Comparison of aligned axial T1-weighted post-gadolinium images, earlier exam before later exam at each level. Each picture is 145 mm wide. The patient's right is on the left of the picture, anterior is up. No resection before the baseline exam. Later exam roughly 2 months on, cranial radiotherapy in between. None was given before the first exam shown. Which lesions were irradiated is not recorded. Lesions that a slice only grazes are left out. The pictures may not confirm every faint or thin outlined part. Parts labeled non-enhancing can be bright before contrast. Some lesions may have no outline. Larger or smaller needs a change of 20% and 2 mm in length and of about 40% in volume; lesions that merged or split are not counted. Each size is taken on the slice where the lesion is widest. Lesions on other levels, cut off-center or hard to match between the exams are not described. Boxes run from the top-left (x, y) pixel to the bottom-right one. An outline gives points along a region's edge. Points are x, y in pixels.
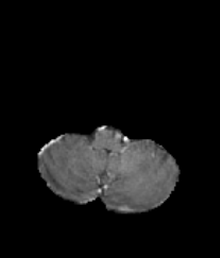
Level 1, earlier: lesion in the left cerebellar hemisphere, 10 mm, outline 121,206 127,206 130,209 132,210 118,210 118,207 120,207.
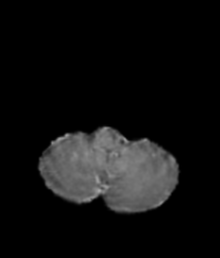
Level 1, later: the lesion in the left cerebellar hemisphere has shrunk from 10 to 4 mm, box (122, 207) to (129, 210).
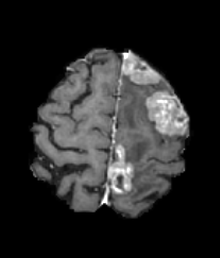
Level 2, earlier: lesion in the left frontal lobe, 35 mm, outline 156,91 170,92 187,114 188,127 183,135 163,135 149,120 145,99; lesion in the left frontoparietal region, 36 mm, outline 117,143 125,148 125,161 133,165 132,191 125,194 113,192 107,177 111,163 117,158 115,156; lesion in the left frontal lobe, 33 mm, outline 129,53 135,53 137,57 141,58 151,68 153,68 159,74 159,82 151,83 150,85 136,85 135,83 131,82 131,80 126,75 122,74 122,65 124,64 124,59, leaving out outline 138,64 141,64 141,66 142,67 145,67 145,69 144,69 143,71 141,71 140,69 136,68 136,65.
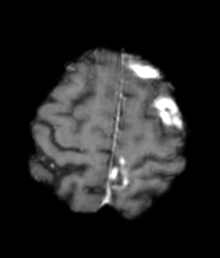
Level 2, later: the lesion in the left frontal lobe has shrunk from 35 to 27 mm, outline 161,95 167,96 176,103 181,114 181,119 183,120 182,130 174,126 163,126 158,111 153,108 153,100; the lesion in the left frontoparietal region has shrunk from 36 to 25 mm (volume 9.1 to 2.7 mL), outline 120,156 124,156 124,160 126,161 126,164 124,165 124,167 128,171 128,178 130,183 124,190 119,191 114,189 114,184 110,179 110,172 114,166 117,167 120,166 119,164; the lesion in the left frontal lobe measures 29 mm, previously 33 mm (volume 8.3 to 3.0 mL), outline 130,56 134,57 136,60 139,60 146,66 152,67 154,70 158,71 159,75 161,76 161,81 156,81 155,79 141,79 135,77 130,70 126,70 124,68 124,63 129,59.
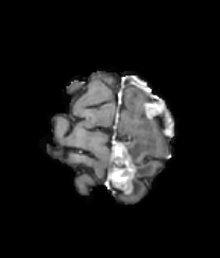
Level 3, earlier: lesion in the left frontoparietal region, 36 mm, outline 115,142 129,143 128,152 136,167 133,191 129,195 115,188 109,178 114,164.
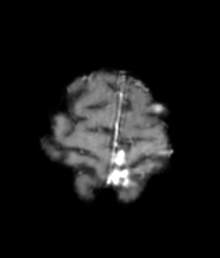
Level 3, later: the lesion in the left frontoparietal region has shrunk from 36 to 25 mm (volume 9.1 to 2.7 mL), parts at outline 114,169 130,171 131,185 129,188 115,186 113,184 112,173 and outline 119,151 124,151 126,153 126,164 124,164 123,166 117,166 114,162 116,153.
Findings: Among the lesions described: three smaller.